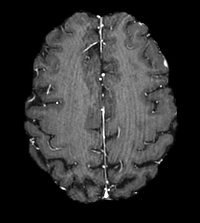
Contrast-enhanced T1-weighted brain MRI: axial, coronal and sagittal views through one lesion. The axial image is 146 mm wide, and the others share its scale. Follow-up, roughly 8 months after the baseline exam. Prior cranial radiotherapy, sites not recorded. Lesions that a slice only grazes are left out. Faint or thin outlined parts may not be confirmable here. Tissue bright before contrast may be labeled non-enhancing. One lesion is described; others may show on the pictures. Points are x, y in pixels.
Axial: 10 mm long and up to 3 mm thick, (164, 62).
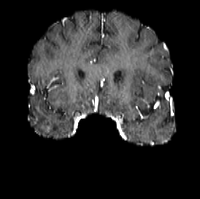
Coronal: 8 × 3 mm, (164, 46).
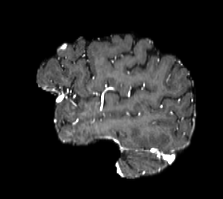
Sagittal: 10 × 6 mm, (63, 48).
- The images show a plaque-like enhancing deposit over the left frontal region.
- It extends over 10 mm in the axial plane and 7 mm in height; volume 0.08 mL.